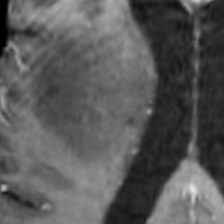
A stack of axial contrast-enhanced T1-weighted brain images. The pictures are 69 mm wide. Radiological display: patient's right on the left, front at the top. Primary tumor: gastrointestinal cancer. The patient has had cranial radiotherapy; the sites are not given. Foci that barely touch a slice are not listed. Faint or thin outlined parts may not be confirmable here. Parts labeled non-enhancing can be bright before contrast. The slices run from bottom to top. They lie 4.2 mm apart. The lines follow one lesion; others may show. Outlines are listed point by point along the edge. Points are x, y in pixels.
Slice 1: the lesion has no outline here.
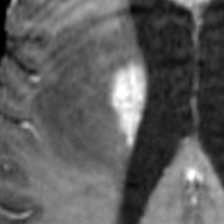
Slice 2: 28 × 12 mm, outline 130,60 144,65 147,77 142,121 137,129 137,142 130,149 117,132 114,111 108,105 108,77.
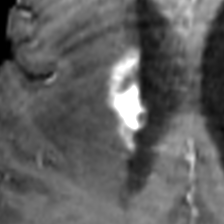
Slice 3: 33 × 16 mm, with a non-enhancing core, outline 129,47 142,50 142,63 151,72 149,113 135,153 119,143 114,116 103,104 108,65.
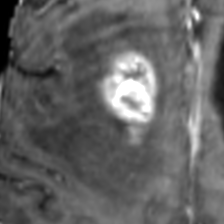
Slice 4: 30 × 20 mm, outline 125,49 148,54 160,77 158,114 141,144 128,143 125,127 99,98 108,61.
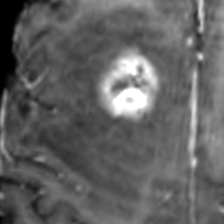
Slice 5: 23 × 20 mm, outline 127,48 144,53 161,75 154,109 135,123 109,116 98,101 102,73.
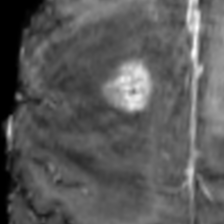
Slice 6: 17 × 16 mm, outline 125,60 142,61 153,77 149,107 138,113 117,110 103,95 103,84.
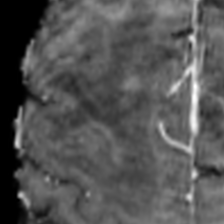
Slice 7: 6 × 5 mm, outline 127,76 137,77 136,89 127,90 122,87.
There is an enhancing mass in the right cerebral hemisphere. Overall size: 33 × 16 mm axially, 24 mm craniocaudally; volume 6.1 mL. About 8% of the lesion does not enhance.